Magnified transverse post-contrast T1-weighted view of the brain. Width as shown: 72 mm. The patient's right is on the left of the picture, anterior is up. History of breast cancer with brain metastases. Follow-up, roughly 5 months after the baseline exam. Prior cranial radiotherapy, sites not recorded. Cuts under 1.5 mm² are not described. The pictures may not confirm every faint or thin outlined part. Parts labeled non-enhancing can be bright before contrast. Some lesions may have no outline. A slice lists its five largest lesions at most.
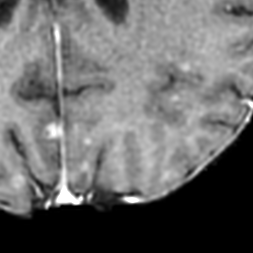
- There is an enhancing metastasis in the right parieto-occipital region, measuring 5 mm.
- An enhancing lesion in the paramedian parietal region measures 6 × 5 mm.
- An enhancing nodule, 2 mm, lies in the paramedian parieto-occipital region.
- In the left parietal lobe there is an enhancing lesion, 2 mm.